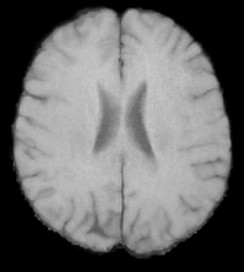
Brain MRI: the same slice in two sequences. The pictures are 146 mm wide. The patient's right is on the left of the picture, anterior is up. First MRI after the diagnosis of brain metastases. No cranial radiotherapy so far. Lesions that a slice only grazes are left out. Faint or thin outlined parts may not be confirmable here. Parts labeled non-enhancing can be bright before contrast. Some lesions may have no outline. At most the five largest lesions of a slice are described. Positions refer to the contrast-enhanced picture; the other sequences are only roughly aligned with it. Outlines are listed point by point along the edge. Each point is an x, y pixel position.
Unenhanced T1-weighted image.
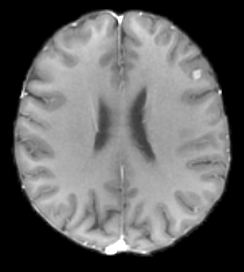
T1-weighted post-gadolinium image.
- An enhancing metastasis, 8 × 6 mm, lies in the left frontal lobe. In the picture: outline 194,70 202,70 202,76 199,79 193,79 191,77 191,73.